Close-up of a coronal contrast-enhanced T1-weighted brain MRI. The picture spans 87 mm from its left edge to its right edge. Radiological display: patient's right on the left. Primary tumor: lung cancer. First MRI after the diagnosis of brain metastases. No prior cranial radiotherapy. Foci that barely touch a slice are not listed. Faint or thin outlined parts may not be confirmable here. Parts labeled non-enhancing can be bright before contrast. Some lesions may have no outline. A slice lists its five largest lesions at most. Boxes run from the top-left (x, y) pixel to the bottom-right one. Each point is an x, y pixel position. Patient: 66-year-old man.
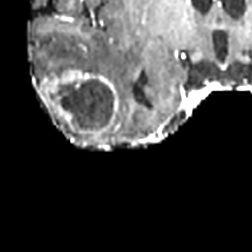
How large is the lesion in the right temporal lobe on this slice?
About 30 × 22 mm.
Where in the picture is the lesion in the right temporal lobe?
Box (37, 70) to (119, 142).